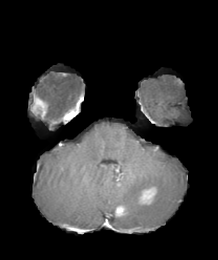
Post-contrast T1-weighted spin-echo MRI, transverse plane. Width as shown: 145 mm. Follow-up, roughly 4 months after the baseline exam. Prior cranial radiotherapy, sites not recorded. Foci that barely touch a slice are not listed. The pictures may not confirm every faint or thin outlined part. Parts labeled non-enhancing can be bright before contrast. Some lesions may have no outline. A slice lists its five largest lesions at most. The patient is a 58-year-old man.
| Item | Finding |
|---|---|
| Lesions on this slice | 3 |
| Lesion 1 | enhancing metastasis in the right temporal lobe, 16 × 11 mm |
| Lesion 2 | enhancing nodule in the left medial cerebellum, 9 × 8 mm |
| Lesion 3 | enhancing lesion in the left cerebellar hemisphere, 5 mm |